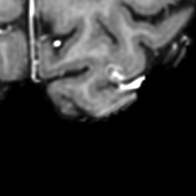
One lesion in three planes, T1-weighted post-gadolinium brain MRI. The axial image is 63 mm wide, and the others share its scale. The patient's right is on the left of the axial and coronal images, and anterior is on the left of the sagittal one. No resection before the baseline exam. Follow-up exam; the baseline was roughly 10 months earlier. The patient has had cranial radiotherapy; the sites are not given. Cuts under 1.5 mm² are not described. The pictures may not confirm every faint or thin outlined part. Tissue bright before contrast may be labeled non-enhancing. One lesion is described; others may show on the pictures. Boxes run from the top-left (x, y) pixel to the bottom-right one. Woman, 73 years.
Axial: 8 × 6 mm, box (104, 62) to (126, 82).
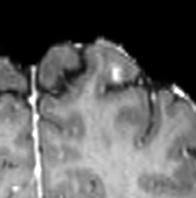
Coronal: 8 × 6 mm in two parts, parts at box (104, 71) to (109, 75) and box (108, 62) to (126, 84).
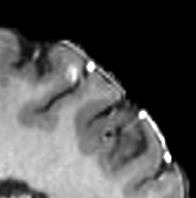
Sagittal: 7 × 6 mm, box (65, 62) to (82, 84).
- There is an enhancing nodule in the left parietal lobe.
- Overall size: 8 × 6 mm axially, 7 mm craniocaudally; volume 0.10 mL.